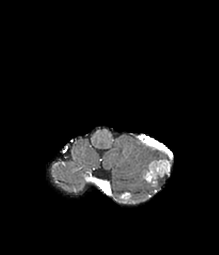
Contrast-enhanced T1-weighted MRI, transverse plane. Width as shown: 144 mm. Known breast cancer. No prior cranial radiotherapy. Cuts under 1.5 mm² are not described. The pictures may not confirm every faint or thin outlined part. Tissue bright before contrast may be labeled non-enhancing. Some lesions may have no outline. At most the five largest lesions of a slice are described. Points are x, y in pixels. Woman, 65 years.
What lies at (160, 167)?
An enhancing mass in the left cerebellar hemisphere measures 21 × 16 mm.
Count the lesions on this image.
Two: 8 × 6 mm in the left cerebellar hemisphere and 21 × 16 mm in the left cerebellar hemisphere.